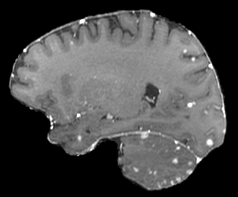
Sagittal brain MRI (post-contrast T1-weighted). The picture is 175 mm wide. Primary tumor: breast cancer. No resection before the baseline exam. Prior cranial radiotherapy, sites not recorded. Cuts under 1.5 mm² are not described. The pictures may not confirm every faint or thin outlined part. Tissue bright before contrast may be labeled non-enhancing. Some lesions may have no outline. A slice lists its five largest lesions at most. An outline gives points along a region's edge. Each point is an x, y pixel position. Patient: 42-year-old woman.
There is a metastasis near the tentorium on the right, measuring 9 × 6 mm in two parts. Position: parts at outline (146, 133) (149, 137) (146, 139) (141, 139) (140, 136) and outline (140, 141) (143, 141) (143, 144) (140, 144). An enhancing metastasis in the right cerebellar hemisphere measures 8 × 6 mm. Location in the picture: outline (148, 169) (151, 169) (153, 172) (157, 171) (157, 176) (156, 178) (152, 173) (152, 174) (148, 173). There is a sheet-like enhancing lesion over the right cerebellar hemisphere, measuring 29 mm from end to end in five parts. Position: largest parts at outline (164, 180) (167, 180) (167, 183) (165, 184) (164, 183) (162, 185) (162, 188) (161, 188) (159, 189) (158, 188) (158, 185) (157, 183) (161, 183) and outline (175, 157) (177, 157) (178, 162) (177, 164) (173, 164) (172, 159) and outline (175, 176) (180, 176) (182, 181) (177, 183) (175, 181). In the right parieto-occipital region there is an enhancing metastasis, 6 × 5 mm. In the picture: outline (189, 102) (195, 102) (195, 105) (194, 105) (192, 108) (189, 108) (188, 107) (188, 103). An enhancing metastasis near the tentorium on the right measures 7 × 5 mm. In the picture: outline (208, 137) (214, 141) (211, 148) (205, 144).